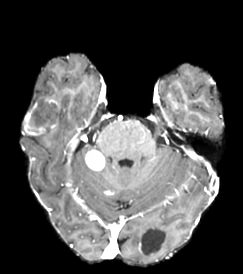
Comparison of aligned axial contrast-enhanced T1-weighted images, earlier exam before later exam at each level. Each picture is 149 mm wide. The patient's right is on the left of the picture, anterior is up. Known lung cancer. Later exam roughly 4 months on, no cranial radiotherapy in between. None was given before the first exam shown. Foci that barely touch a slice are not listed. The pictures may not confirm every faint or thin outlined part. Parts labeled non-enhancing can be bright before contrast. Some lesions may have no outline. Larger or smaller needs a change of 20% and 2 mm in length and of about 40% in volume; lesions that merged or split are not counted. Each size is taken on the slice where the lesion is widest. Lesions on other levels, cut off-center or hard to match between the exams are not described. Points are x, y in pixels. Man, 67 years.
Level 1, earlier: lesion in the right temporal lobe, 31 mm, (44, 114); lesion near the tentorium on the right, 15 mm, (95, 160); lesion in the right medial cerebellum, 7 mm, (108, 193).
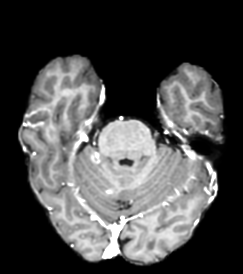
Level 1, later: the lesion in the right temporal lobe has shrunk from 31 to 18 mm (volume 6.5 to 0.95 mL), (37, 118); the lesion near the tentorium on the right has shrunk from 15 to 8 mm, (94, 158); the lesion in the right medial cerebellum measures 5 mm, previously 7 mm (volume 0.12 to 0.06 mL), (108, 191).
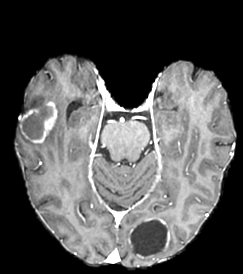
Level 2, earlier: lesion in the left cerebral hemisphere, 29 mm, faint.
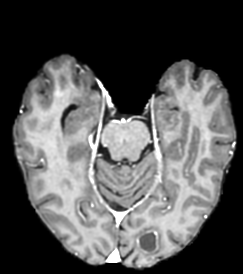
Level 2, later: the lesion in the left cerebral hemisphere is smaller: 16 mm, previously 29 mm (volume 11 to 1.3 mL).
Among the lesions described: three smaller.